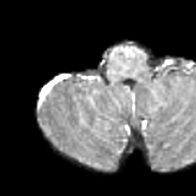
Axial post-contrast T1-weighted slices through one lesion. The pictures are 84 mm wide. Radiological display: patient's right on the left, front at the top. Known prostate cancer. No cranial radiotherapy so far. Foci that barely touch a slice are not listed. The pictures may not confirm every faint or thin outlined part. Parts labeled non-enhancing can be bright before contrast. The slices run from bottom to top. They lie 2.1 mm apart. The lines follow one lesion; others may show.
Slice 1: the lesion has no outline here.
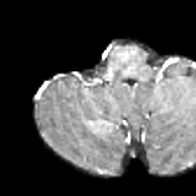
Slice 2: 13 × 8 mm.
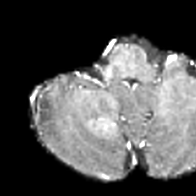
Slice 3: 14 × 10 mm.
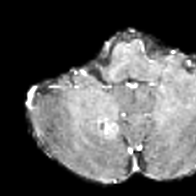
Slice 4: 13 × 11 mm, with a part labeled non-enhancing.
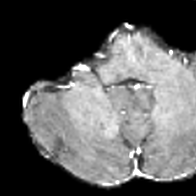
Slice 5: 14 × 10 mm, with a part labeled non-enhancing.
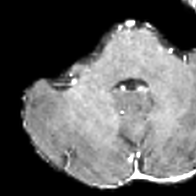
Slice 6: 11 × 5 mm, with a part labeled non-enhancing.
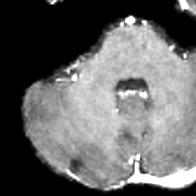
Slice 7: 6 × 3 mm, with a part labeled non-enhancing.
Findings: The images show an enhancing lesion in the right cerebellar hemisphere. It measures 14 × 10 mm in the axial plane and 13 mm in total height, with a volume of 0.65 mL. The part labeled non-enhancing makes up 28% of its volume.